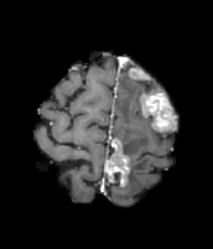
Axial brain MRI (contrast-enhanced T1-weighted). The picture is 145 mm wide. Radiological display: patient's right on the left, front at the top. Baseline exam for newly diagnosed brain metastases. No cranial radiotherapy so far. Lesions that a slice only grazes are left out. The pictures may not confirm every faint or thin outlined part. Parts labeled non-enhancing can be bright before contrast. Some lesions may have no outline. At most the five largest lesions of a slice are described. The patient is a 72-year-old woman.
Three metastases lie at this level. There is a metastasis in the left frontoparietal region, measuring 35 × 20 mm. A small part of it does not enhance. An enhancing metastasis in the left frontal lobe measures 23 × 10 mm in two parts. In the left frontal lobe there is an enhancing mass, 33 × 21 mm.